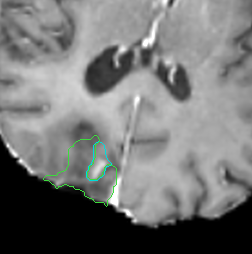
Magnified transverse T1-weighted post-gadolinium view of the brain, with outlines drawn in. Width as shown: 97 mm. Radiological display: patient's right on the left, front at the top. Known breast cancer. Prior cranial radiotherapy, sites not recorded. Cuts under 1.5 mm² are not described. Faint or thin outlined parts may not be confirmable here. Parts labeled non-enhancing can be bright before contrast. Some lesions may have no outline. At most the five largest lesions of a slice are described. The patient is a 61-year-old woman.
Cyan: tumor; green: surgical cavity.
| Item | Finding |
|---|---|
| Cavity | in the right parieto-occipital region, 28 × 27 mm |
| Lesion 1 | enhancement along the surgical cavity in the right parieto-occipital region, 15 mm long and up to 6 mm thick |